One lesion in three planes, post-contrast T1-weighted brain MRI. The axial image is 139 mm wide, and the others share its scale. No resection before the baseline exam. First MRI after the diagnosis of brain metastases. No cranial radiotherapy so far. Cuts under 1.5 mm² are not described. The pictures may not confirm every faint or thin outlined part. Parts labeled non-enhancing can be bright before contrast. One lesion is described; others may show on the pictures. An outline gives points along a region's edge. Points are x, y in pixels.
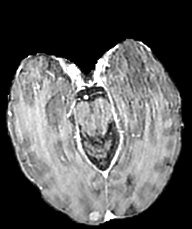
Axial: 9 × 8 mm, outline 93,211 98,211 101,216 97,221 89,220 89,214.
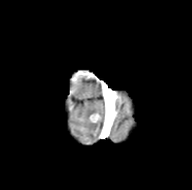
Coronal: 9 × 8 mm, outline 95,112 99,113 101,118 99,122 92,123 90,122 89,116.
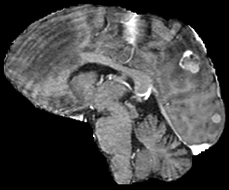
Sagittal: 8 × 8 mm, outline 214,113 218,113 221,116 220,123 213,123 212,122 211,117.
The images show an enhancing nodule in the right occipital lobe. Overall size: 9 × 8 mm axially, 8 mm craniocaudally; volume 0.22 mL.